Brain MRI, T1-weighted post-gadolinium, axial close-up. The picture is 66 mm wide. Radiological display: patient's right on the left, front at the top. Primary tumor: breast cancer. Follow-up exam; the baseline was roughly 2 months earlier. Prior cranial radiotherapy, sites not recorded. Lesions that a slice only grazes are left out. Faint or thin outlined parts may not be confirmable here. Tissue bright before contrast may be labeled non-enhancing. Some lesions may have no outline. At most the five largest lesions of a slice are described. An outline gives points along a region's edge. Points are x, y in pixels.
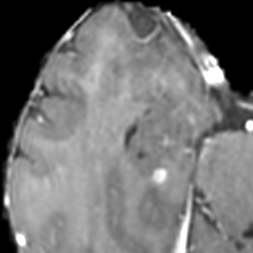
There is a metastasis in the right temporal lobe, measuring 6 × 5 mm. It has a part labeled non-enhancing. Location in the picture: outline (156, 166) (170, 170) (164, 187) (147, 183).